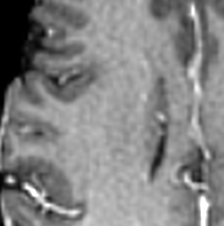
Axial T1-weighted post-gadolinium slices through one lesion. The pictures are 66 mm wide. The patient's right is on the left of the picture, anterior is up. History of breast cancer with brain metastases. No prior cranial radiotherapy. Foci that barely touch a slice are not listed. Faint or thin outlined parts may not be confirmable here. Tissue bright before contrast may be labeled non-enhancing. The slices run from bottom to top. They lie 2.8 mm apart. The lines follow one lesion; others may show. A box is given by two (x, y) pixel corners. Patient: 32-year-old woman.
Slice 1: the lesion has no outline here.
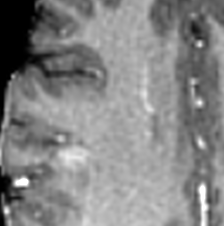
Slice 2: 9 × 7 mm, box (59, 149)-(87, 166).
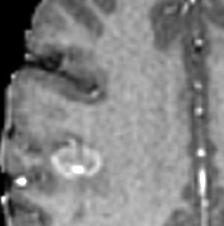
Slice 3: 16 × 12 mm, with a non-enhancing core, box (51, 142)-(104, 180).
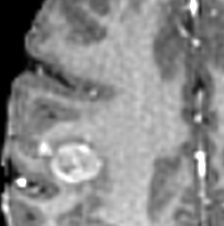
Slice 4: 21 × 13 mm, with a non-enhancing core, box (37, 142)-(104, 183).
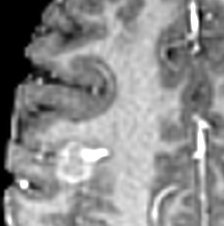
Slice 5: 16 × 12 mm, with a non-enhancing core, box (53, 144)-(106, 183).
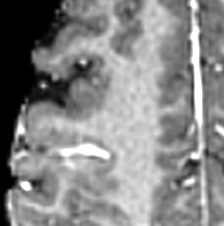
Slice 6: 12 × 8 mm, box (61, 144)-(99, 173).
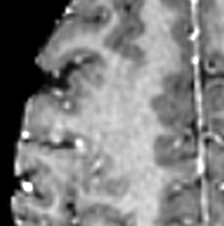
Slice 7: the lesion has no outline here.
Findings: There is an enhancing mass in the right frontoparietal region. Overall size: 21 × 13 mm axially, 15 mm craniocaudally; volume 1.3 mL. The non-enhancing core makes up 21% of its volume.